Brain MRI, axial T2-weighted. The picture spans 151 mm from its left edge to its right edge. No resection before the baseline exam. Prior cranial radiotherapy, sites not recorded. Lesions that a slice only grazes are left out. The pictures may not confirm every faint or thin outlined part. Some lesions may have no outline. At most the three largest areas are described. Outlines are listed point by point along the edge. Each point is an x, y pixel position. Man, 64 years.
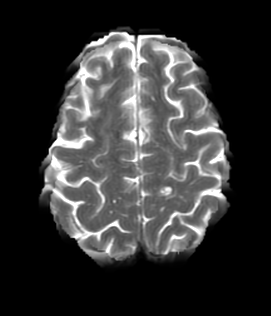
Edema of 10 × 8 mm is seen at this level, with no outlined lesion in it. Extent of the bright signal: outline (163, 183) (173, 187) (173, 195) (165, 197) (157, 194) (156, 190) (158, 186).